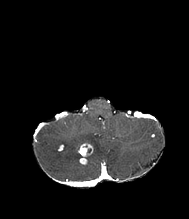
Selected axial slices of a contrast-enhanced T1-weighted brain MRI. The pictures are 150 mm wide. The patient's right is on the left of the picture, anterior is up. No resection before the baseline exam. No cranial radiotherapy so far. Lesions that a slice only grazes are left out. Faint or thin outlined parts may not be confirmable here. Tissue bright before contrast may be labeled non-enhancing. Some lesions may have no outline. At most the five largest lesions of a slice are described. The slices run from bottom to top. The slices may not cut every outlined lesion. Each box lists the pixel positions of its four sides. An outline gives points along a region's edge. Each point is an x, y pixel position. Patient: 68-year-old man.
Slice 1: Enhancing lesion in the right cerebellar hemisphere, 7 × 5 mm, (61, 147); ring-enhancing metastasis in the medial cerebellum, mostly on the right, 19 × 14 mm, (86, 149); metastasis in the left cerebellar hemisphere, 4 mm, (153, 135).
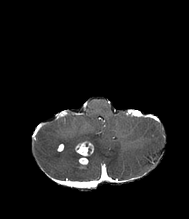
Slice 2: Metastasis in the right cerebellar hemisphere, 8 × 5 mm, (61, 146); ring-enhancing lesion in the medial cerebellum, mostly on the right, 24 × 16 mm, (86, 148).
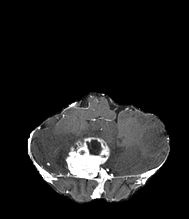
Slice 3: Enhancing nodule in the right cerebellar hemisphere, 3 mm, (48, 164); ring-enhancing lesion in the medial cerebellum, mostly on the right, 38 × 32 mm, (84, 160).
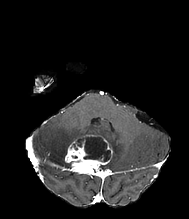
Slice 4: Ring-enhancing lesion in the medial cerebellum, mostly on the right, 41 × 32 mm, (86, 154).
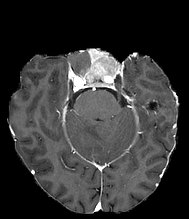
Slice 5: Faint lesion in the medial cerebellum, mostly on the right, 3 mm, (94, 154); enhancing metastasis at the surface of the left occipital lobe, 3 mm, (156, 183).
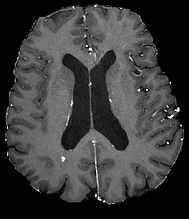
Slice 6: Metastasis in the right parietal lobe, 5 × 5 mm, (63, 158).
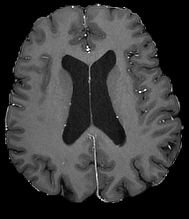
Slice 7: No metastasis recorded here.
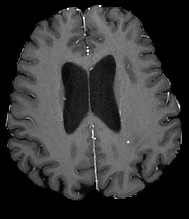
Slice 8: Metastasis in the left frontoparietal region, 2 mm, (127, 141).
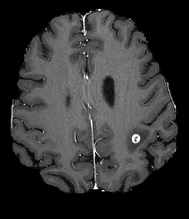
Slice 9: Metastasis in the left frontoparietal region, 9 × 8 mm, (136, 138).
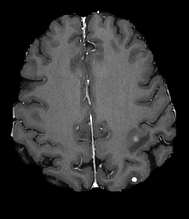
Slice 10: Metastasis in the left parietal lobe, 5 mm, (134, 179); metastasis in the left frontoparietal region, 3 mm, (135, 138).
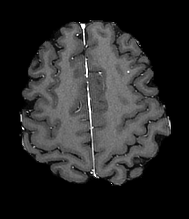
Slice 11: Enhancing metastasis in the left frontal lobe, 2 mm, (128, 70).
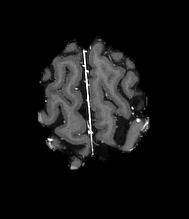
Slice 12: Enhancing nodule at the surface of the left frontal region, 4 mm, (137, 120).
Outlined metastases on these slices: 11. The largest by volume, 41 × 32 mm, is in the medial cerebellum, mostly on the right.